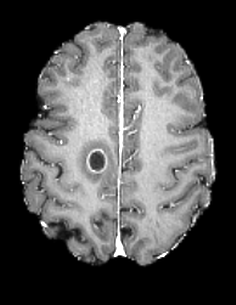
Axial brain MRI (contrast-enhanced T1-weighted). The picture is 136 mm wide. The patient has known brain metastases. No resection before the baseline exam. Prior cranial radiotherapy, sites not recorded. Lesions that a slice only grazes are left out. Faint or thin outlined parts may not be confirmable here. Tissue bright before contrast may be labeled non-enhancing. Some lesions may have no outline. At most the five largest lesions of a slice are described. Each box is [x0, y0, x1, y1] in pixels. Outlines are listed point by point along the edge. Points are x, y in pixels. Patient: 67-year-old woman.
Findings: In the right frontal lobe there is an enhancing nodule, 2 mm. Position: box [67, 78, 69, 81]. A ring-enhancing metastasis in the right frontoparietal region measures 15 × 14 mm. It enhances as a rim around a non-enhancing center. Position: outline 98,148 106,152 109,164 102,174 92,174 86,166 86,156 92,149. A faint lesion in the left frontoparietal region measures 2 mm. Position: box [148, 210, 151, 213].
Impression: Multiple brain metastases.